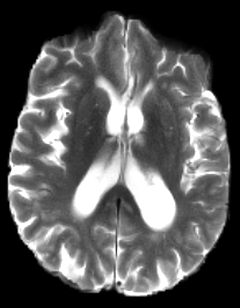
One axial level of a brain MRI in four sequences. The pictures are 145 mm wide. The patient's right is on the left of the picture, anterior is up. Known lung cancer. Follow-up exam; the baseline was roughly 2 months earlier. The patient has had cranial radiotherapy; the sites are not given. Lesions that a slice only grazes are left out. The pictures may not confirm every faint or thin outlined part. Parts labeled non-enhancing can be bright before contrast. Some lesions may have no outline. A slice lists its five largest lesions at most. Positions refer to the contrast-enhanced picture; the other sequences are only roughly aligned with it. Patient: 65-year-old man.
T2-weighted image.
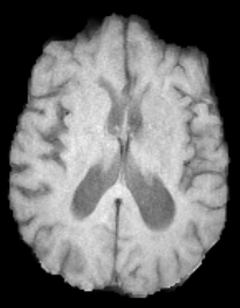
Pre-contrast T1-weighted image.
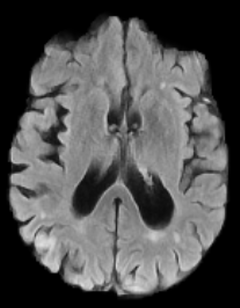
T2 FLAIR image.
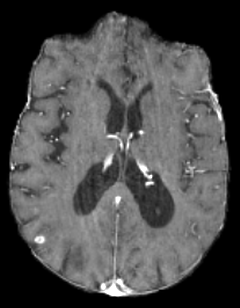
Contrast-enhanced T1-weighted image.
In the right parietal lobe there is an enhancing nodule, 8 × 7 mm. T2/FLAIR-bright signal around it, in keeping with edema, spans 14 × 9 mm.